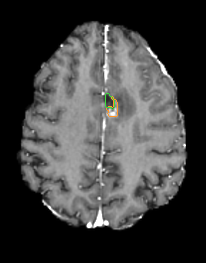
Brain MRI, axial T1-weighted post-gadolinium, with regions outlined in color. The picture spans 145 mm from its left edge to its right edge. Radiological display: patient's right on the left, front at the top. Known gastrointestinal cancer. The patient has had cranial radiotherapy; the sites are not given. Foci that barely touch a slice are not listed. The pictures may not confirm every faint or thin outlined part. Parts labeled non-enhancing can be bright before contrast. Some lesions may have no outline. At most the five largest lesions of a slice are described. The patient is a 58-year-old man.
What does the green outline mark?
Postoperative cavity in the paramedian frontal region, 11 × 7 mm.
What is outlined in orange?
Enhancement along the surgical cavity, 12 × 8 mm, lies in the left cerebral hemisphere.